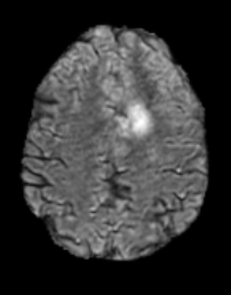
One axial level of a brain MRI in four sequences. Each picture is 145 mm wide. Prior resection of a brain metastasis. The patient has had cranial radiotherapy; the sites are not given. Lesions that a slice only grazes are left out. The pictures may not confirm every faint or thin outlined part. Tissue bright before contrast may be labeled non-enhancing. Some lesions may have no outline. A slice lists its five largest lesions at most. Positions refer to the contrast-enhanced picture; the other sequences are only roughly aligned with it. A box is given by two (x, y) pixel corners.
T2 FLAIR image.
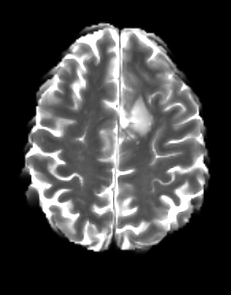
T2-weighted image.
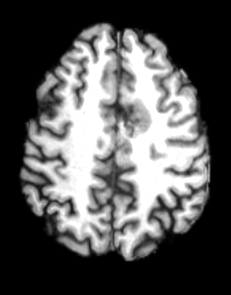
Unenhanced T1-weighted image.
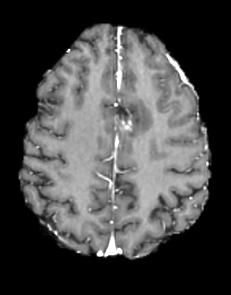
Contrast-enhanced T1-weighted image.
{"cavity": "in the paramedian frontal region, 10 × 7 mm, edema 25 × 20 mm; box (119, 105)-(128, 120)", "lesion 1": "enhancing tissue at the cavity margin in the left cerebral hemisphere, 15 × 10 mm, within the edema around the cavity; box (119, 108)-(134, 132)"}